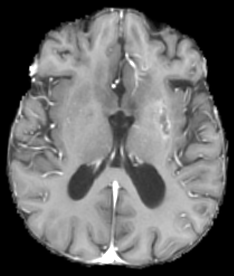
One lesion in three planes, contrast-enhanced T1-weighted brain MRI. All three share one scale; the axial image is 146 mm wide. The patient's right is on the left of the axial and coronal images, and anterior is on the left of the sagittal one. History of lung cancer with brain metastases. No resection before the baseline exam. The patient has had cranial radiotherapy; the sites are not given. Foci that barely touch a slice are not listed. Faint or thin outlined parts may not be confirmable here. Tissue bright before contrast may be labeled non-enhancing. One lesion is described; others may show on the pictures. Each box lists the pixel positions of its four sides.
Axial: 24 × 9 mm, box left=158, top=102, right=171, bottom=140.
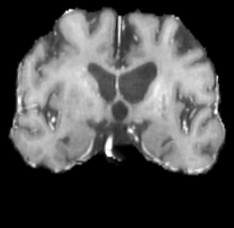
Coronal: 16 × 10 mm in two parts, parts at box left=155, top=101, right=159, bottom=108 and box left=160, top=87, right=170, bottom=112.
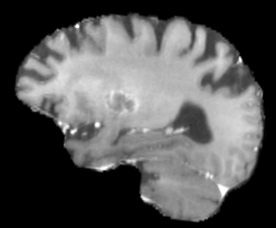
Sagittal: 22 × 15 mm in two parts, parts at box left=106, top=88, right=141, bottom=112 and box left=124, top=110, right=126, bottom=112.
The images show a lesion in the left deep gray matter. It measures 24 × 9 mm in the axial plane and 15 mm in total height, with a volume of 1.0 mL. The part labeled non-enhancing makes up 77% of its volume.